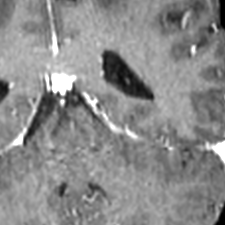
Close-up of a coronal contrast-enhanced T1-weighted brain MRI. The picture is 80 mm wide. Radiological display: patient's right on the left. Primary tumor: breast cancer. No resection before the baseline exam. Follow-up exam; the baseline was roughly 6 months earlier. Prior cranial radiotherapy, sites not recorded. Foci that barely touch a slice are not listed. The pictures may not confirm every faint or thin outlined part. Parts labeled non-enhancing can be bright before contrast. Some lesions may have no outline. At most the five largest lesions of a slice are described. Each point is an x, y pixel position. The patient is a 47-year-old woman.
Findings: There is a lesion in the right medial cerebellum, measuring 4 mm. Location in the picture: (50, 145).
Impression: Lesion in the right medial cerebellum.